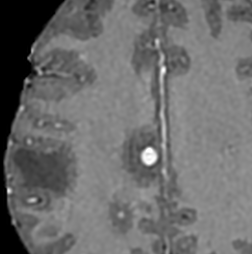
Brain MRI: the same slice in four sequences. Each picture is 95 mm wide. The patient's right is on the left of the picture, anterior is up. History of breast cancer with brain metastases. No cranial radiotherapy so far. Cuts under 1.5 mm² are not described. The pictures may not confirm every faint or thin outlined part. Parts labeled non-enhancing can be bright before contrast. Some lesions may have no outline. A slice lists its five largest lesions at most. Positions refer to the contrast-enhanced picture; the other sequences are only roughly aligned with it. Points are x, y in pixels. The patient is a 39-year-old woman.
Contrast-enhanced T1-weighted image.
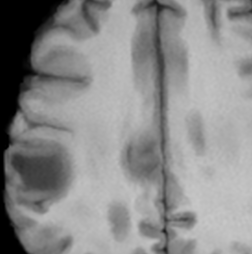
Pre-contrast T1-weighted image.
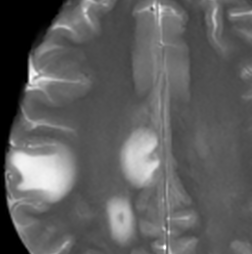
T2-weighted image.
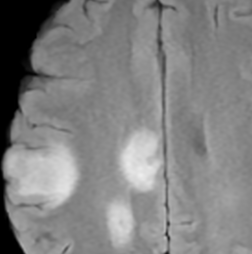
T2 FLAIR image.
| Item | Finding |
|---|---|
| Lesion 1 | lesion in the right frontal lobe, 3 mm, faint, no edema outlined; (82, 56) |
| Lesion 2 | poorly enhancing lesion in the right parietal lobe, 4 mm, edema 19 × 11 mm; (120, 215) |
| Lesion 3 | metastasis in the right cerebral hemisphere, 8 × 7 mm, edema 25 × 17 mm; (149, 156) |